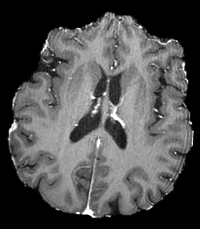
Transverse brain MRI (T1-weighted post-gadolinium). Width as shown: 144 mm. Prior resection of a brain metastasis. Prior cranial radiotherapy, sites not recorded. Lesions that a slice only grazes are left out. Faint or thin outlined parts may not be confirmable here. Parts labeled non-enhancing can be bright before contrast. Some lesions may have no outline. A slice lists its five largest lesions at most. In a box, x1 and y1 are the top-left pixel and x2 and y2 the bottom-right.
Findings: There is a plaque-like enhancing deposit over the right parietal region, measuring 13 mm long and up to 5 mm thick. Position: box x1=9 y1=122 x2=18 y2=138.
Impression: Sheet-like enhancing lesion over the right parietal region.